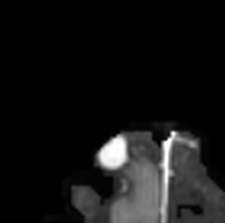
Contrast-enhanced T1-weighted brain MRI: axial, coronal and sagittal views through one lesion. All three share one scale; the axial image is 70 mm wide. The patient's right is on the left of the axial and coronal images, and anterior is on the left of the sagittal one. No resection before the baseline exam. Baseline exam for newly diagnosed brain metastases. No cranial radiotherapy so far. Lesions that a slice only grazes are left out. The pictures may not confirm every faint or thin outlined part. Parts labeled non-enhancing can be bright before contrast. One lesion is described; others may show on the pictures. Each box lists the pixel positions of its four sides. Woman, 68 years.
Axial: 13 × 10 mm, box left=98, top=134, right=130, bottom=170.
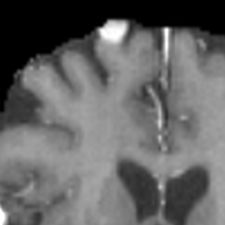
Coronal: 11 × 8 mm, box left=98, top=19, right=130, bottom=42.
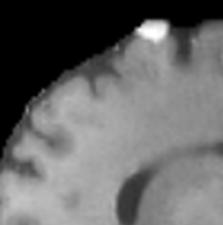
Sagittal: 12 × 9 mm, box left=134, top=19, right=170, bottom=42.
Findings: There is a metastasis in the right frontal region. Overall size: 13 × 10 mm axially, 7 mm craniocaudally; volume 0.39 mL.